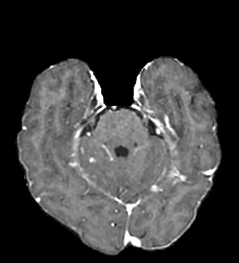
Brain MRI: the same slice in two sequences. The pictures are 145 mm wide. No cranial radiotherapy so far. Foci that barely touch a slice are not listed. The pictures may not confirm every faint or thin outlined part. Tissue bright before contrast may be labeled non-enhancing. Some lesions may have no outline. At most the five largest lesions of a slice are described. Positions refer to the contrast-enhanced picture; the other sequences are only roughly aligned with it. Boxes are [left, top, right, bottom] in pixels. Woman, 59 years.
Post-contrast T1-weighted image.
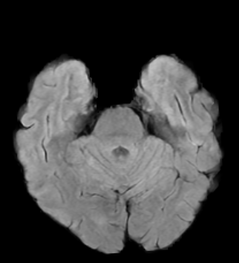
FLAIR image.
{"lesion 1": "poorly enhancing lesion in the right temporal lobe, 7 × 4 mm; box [40, 190, 51, 196]", "lesion 2": "enhancing nodule in the right cerebellar hemisphere, 5 × 4 mm; box [89, 158, 97, 164]", "lesion 3": "enhancing lesion near the tentorium on the left, 5 × 3 mm, no edema outlined; box [150, 184, 156, 191]"}